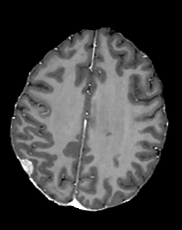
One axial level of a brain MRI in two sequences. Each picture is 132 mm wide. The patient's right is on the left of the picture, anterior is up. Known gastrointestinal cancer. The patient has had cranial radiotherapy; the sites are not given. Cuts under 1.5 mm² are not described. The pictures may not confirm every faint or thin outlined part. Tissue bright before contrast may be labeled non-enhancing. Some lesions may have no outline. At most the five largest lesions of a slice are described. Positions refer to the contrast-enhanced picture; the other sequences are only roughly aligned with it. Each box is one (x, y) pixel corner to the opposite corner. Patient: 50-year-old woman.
T1-weighted post-gadolinium image.
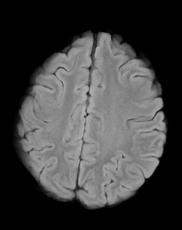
FLAIR image.
There is an enhancing lesion in the right parieto-occipital region, measuring 17 × 9 mm. No surrounding edema is seen on this slice. Location in the picture: box (17, 157) to (33, 176).